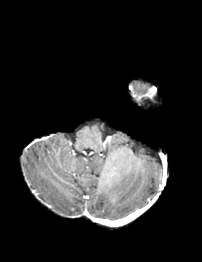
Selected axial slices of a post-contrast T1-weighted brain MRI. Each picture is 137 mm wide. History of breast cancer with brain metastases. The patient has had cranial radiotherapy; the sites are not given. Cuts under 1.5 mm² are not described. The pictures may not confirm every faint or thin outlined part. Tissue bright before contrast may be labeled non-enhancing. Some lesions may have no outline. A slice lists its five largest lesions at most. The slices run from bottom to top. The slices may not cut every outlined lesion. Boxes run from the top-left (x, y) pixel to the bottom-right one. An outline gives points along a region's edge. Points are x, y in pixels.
Slice 1: Enhancing lesion in the right medial cerebellum, 3 mm.
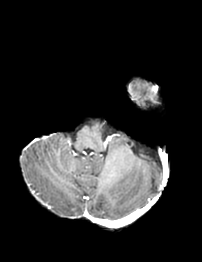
Slice 2: Enhancing nodule in the right medial cerebellum, 2 mm; poorly enhancing lesion in the cerebellum near the midline, 3 mm, box (74, 212) to (78, 216).
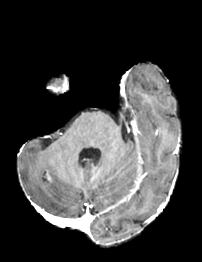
Slice 3: Enhancing metastasis in the right cerebellar hemisphere, 10 × 4 mm.
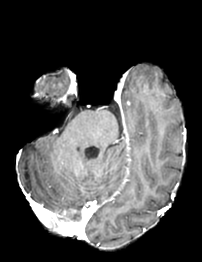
Slice 4: Enhancing metastasis in the left temporal lobe, 4 mm.
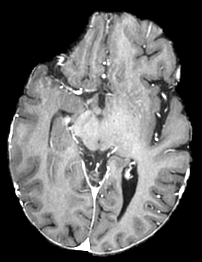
Slice 5: No lesion marked on this slice.
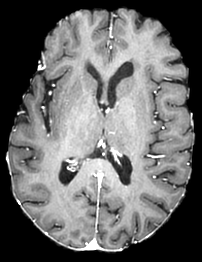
Slice 6: Enhancing lesion in the right temporal lobe, 4 mm.
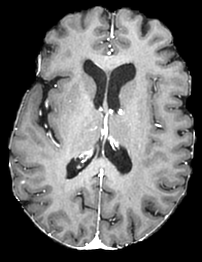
Slice 7: Enhancing metastasis in the right temporoparietal region, 4 mm.
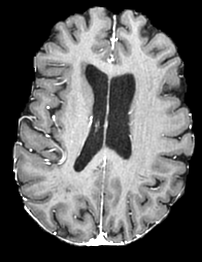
Slice 8: Enhancing metastasis in the right frontal lobe, 3 mm.
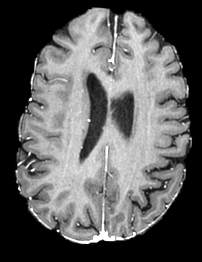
Slice 9: No metastasis is outlined at this level.
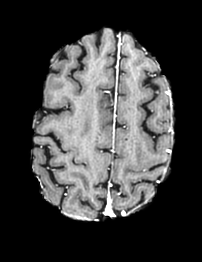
Slice 10: No metastasis is outlined at this level.
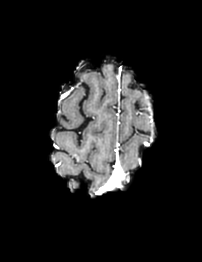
Slice 11: Metastasis in the right frontoparietal region, 6 × 3 mm.
Findings: Number of metastases: eight; total tumor volume 0.23 mL. The largest by volume lies in the right cerebellar hemisphere and measures 10 × 4 mm. Five lie above the tentorium and three below it.
Impression: Multiple brain metastases.